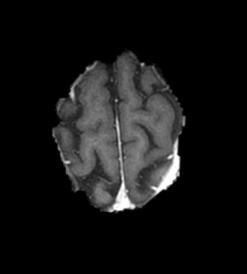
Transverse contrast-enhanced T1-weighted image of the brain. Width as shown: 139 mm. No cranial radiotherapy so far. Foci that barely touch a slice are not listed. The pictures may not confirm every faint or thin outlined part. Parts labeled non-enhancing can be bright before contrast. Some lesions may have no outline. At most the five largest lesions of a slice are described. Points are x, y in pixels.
There is a plaque-like enhancing deposit over the left frontoparietal region, measuring 32 × 10 mm. In the picture: (167, 181).